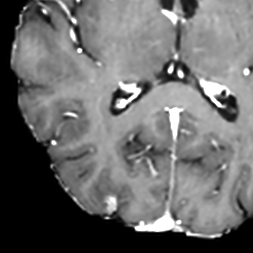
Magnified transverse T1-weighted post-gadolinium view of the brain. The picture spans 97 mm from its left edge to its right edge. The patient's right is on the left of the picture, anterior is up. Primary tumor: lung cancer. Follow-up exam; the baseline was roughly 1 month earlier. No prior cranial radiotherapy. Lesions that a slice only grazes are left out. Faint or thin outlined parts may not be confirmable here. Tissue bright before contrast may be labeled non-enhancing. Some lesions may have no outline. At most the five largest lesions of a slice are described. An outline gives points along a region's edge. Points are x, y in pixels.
- In the right parieto-occipital region there is an enhancing metastasis, 9 × 6 mm. In the picture: outline 109,193 117,196 119,205 115,212 107,216 103,211 106,206 103,200.